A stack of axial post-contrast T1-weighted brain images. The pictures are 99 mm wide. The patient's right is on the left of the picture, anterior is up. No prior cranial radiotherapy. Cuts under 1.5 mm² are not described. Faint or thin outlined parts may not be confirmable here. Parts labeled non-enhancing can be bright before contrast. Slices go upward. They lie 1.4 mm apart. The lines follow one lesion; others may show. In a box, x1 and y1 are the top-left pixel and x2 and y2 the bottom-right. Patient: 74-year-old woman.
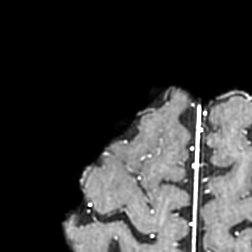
Slice 1: the lesion has no outline here.
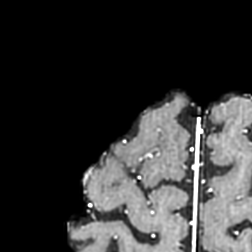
Slice 2: 8 × 6 mm, with a part labeled non-enhancing, box x1=146 y1=121 x2=160 y2=139.
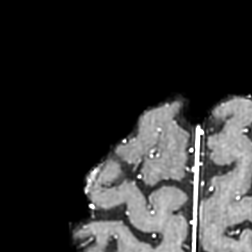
Slice 3: 10 × 7 mm, with a part labeled non-enhancing, box x1=144 y1=119 x2=162 y2=142.
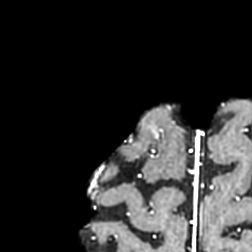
Slice 4: 10 × 8 mm, with a part labeled non-enhancing, box x1=144 y1=119 x2=162 y2=142.
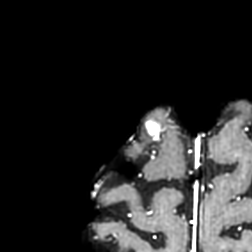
Slice 5: 9 × 6 mm, with a part labeled non-enhancing, box x1=146 y1=119 x2=160 y2=140.
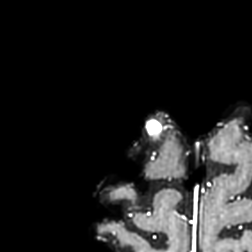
Slice 6: 9 × 7 mm, box x1=146 y1=120 x2=163 y2=140.
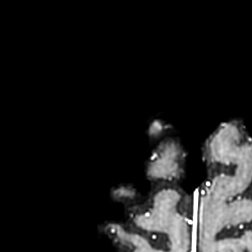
Slice 7: 7 × 6 mm, box x1=148 y1=121 x2=163 y2=137.
{"lesion": "metastasis in the right frontal lobe", "size": "10 × 8 mm axial, 8 mm high, 0.32 mL", "part labeled non-enhancing": "69%"}